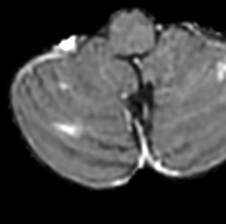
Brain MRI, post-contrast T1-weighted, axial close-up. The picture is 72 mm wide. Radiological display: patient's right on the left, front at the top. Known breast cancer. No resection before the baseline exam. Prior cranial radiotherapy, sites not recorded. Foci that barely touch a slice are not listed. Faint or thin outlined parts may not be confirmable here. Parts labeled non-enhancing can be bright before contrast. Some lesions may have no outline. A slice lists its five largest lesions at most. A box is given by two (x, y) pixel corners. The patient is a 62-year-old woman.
Findings: A metastasis in the right cerebellar hemisphere measures 9 × 4 mm. Location in the picture: box (55, 123)-(81, 138). There is an enhancing lesion in the right cerebellar hemisphere, measuring 4 mm. Position: box (59, 83)-(70, 90). An enhancing nodule, 7 × 4 mm in the part shown, lies in the left cerebellar hemisphere. Position: box (214, 61)-(225, 82).
Impression: Multiple brain metastases.